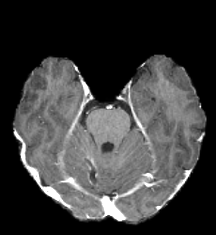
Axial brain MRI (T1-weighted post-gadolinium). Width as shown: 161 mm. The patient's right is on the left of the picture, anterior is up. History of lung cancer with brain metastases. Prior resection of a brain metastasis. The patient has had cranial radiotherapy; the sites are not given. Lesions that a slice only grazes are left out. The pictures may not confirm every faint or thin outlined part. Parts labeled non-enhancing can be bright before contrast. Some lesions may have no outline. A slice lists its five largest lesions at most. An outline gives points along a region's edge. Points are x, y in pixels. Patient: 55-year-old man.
Postoperative cavity in the right posterior fossa, 24 × 11 mm. Position: outline (85, 156) (91, 157) (98, 167) (97, 169) (98, 170) (97, 172) (98, 173) (97, 176) (98, 186) (89, 185) (89, 183) (87, 180) (88, 179) (87, 178) (88, 168) (84, 161).